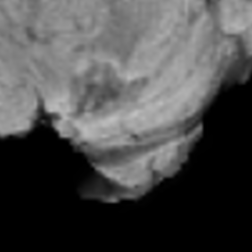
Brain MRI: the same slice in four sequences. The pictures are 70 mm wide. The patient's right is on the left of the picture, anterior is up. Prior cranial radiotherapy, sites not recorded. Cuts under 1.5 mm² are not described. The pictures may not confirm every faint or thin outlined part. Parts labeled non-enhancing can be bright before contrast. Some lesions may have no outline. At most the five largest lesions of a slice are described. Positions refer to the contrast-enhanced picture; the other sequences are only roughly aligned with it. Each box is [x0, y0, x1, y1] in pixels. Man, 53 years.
FLAIR image.
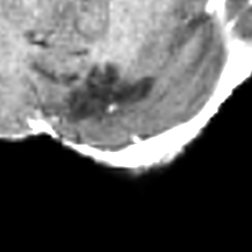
T1-weighted post-gadolinium image.
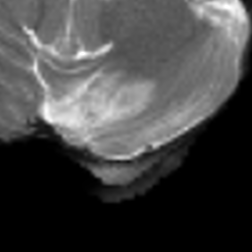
T2-weighted image.
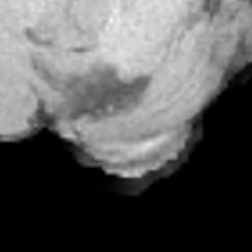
Unenhanced T1-weighted image.
- Postoperative cavity in the left cerebellar hemisphere, 25 × 15 mm. T2/FLAIR-bright signal of 12 × 4 mm, edema or treatment change, borders it. Position: box [69, 67, 153, 117].
- There is enhancing tissue at the cavity margin in the left cerebellar hemisphere, measuring 4 mm. The bright signal around the cavity reaches it. In the picture: box [107, 102, 117, 112].